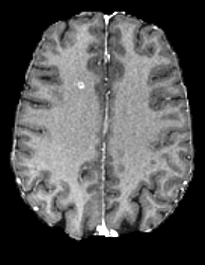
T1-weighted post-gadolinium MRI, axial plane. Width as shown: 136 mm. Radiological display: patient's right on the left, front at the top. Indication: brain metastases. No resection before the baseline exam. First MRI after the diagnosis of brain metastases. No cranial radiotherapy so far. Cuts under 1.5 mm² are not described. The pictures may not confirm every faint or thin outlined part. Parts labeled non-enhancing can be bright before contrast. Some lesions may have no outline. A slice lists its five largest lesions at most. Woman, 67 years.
{"lesion 1": "enhancing metastasis in the right frontal lobe, 8 × 6 mm, with a part labeled non-enhancing"}